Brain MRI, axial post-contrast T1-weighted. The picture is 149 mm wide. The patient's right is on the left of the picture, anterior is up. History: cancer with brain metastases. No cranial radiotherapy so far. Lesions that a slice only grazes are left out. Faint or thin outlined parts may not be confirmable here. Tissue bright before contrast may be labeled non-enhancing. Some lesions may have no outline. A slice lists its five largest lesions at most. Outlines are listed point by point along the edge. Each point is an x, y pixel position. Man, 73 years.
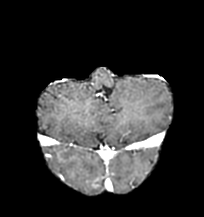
- A metastatic lesion in the right occipital region measures 12 × 7 mm. In the picture: outline 98,176 103,176 105,177 105,179 99,181 96,184 97,184 100,184 100,186 97,189 94,189 91,187 91,183 96,179.